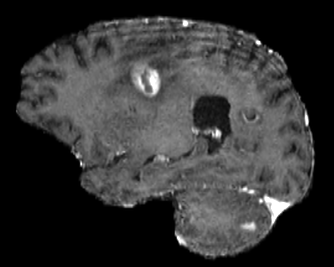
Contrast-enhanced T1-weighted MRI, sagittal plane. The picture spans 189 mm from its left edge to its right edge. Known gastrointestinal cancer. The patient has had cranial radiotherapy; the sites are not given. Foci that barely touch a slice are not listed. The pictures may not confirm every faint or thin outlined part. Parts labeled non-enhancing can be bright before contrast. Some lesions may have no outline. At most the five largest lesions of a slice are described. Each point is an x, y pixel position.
Two lesions are outlined on this slice. An enhancing mass in the right cerebral hemisphere measures 23 × 16 mm. It has a non-enhancing center. Position: (145, 78). An enhancing metastasis, 10 × 7 mm, lies in the right cerebellar hemisphere. In the picture: (251, 226).